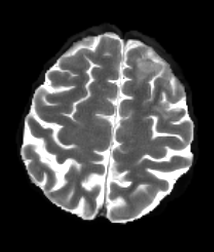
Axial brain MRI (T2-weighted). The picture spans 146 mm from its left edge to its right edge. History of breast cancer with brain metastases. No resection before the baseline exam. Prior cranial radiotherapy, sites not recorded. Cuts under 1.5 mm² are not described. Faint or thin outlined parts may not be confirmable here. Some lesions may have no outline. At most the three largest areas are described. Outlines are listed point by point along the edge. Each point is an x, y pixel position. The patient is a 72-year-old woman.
Bright signal of 24 × 17 mm, edema or treatment change, borders a 24 × 13 mm lesion in the left frontal lobe. Extent of the bright signal: outline 129,54 136,54 131,61 131,66 133,69 137,70 138,72 157,73 157,75 150,76 147,79 135,82 130,71 127,69 126,57. Bright signal of 20 × 13 mm, edema or treatment change, borders a 20 × 9 mm lesion in the left frontal lobe. Extent of the bright signal: outline 157,98 159,98 159,101 162,103 162,105 167,111 179,113 179,116 176,116 173,118 170,117 167,120 161,120 158,117 158,115 155,113 154,109 151,107. Edema of 12 × 8 mm is seen at this level, with no outlined lesion in it. Extent of the bright signal: outline 116,159 121,159 121,160 123,161 118,169 120,170 118,175 115,175 110,172 110,165 112,164.